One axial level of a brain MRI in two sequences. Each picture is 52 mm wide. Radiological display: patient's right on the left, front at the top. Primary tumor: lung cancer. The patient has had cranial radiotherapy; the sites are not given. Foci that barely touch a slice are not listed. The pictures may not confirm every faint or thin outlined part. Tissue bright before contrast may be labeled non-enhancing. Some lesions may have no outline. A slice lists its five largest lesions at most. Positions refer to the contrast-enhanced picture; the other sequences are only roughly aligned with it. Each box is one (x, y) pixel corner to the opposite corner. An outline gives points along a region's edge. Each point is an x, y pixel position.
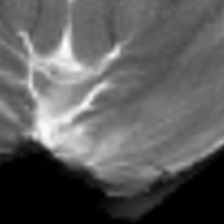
T2-weighted image.
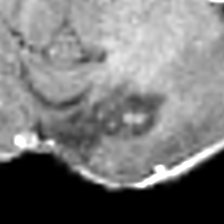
T1-weighted post-gadolinium image.
A resection cavity of 14 × 9 mm lies in the left cerebellar hemisphere. T2/FLAIR-bright signal of 10 × 4 mm, edema or treatment change, borders it. Position: outline 133,93 164,96 160,120 149,132 136,135 133,124 138,123 142,116 127,114 123,118 127,126 115,135 114,115 129,102. There is enhancement along the surgical cavity in the left cerebellar hemisphere, measuring 5 mm. Bright T2/FLAIR signal (edema or treatment change) of 10 × 4 mm is outlined beside it. In the picture: box (123, 114) to (143, 123).